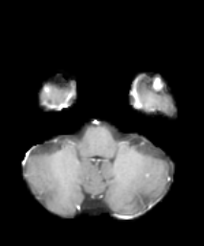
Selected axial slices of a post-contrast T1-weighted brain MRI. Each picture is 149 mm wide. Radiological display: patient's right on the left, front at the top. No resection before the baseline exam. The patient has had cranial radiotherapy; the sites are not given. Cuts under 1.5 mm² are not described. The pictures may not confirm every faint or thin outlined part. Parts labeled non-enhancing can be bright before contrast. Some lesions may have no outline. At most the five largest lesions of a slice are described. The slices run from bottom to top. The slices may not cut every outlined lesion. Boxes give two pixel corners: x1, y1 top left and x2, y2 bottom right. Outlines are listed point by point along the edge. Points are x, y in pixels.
Slice 1: Lesion in the left cerebellar hemisphere, 4 mm, (147, 174).
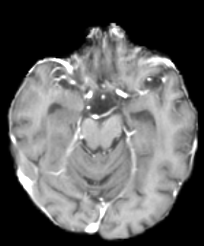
Slice 2: No metastasis is outlined at this level.
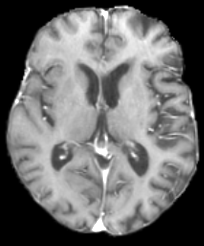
Slice 3: No lesion marked on this slice.
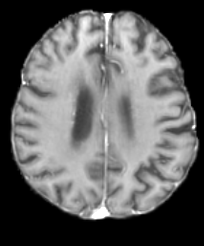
Slice 4: No metastasis recorded here.
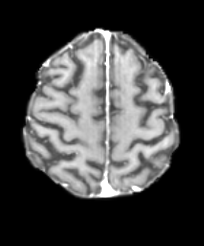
Slice 5: No metastasis recorded here.
Findings: A single metastasis is outlined in the left cerebellar hemisphere: 4 mm, 0.04 mL.